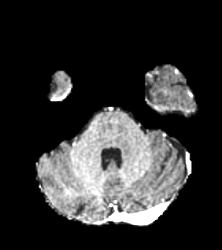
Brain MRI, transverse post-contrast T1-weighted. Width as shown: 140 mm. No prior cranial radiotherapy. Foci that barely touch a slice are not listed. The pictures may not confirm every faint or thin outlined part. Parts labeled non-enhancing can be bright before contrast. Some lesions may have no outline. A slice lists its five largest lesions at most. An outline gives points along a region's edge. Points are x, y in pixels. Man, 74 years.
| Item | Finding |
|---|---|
| Lesion 1 | metastatic lesion in the right cerebellar hemisphere, 11 × 6 mm, with a part labeled non-enhancing; outline 90,177 95,177 101,182 101,184 102,185 101,187 101,191 99,192 96,192 95,191 95,189 98,188 100,187 97,184 97,182 96,181 94,180 90,182 89,181 |